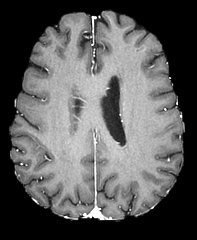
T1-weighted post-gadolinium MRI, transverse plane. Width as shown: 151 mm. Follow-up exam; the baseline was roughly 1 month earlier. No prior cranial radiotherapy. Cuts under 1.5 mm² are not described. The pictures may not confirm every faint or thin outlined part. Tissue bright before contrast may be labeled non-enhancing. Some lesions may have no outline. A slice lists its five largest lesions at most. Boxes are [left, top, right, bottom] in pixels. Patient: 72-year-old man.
A lesion, 2 mm, lies in the right parieto-occipital region. It is faint on this slice. Location in the picture: box [52, 204, 54, 206].